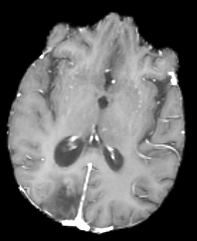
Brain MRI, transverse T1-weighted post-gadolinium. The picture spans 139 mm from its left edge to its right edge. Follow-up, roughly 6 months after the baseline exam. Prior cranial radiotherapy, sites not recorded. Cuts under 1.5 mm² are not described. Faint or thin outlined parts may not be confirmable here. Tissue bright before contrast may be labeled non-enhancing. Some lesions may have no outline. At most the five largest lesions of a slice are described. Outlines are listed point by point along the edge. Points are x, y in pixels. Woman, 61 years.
There is a surgical cavity in the right parieto-occipital region, 29 × 23 mm on this slice. Position: outline (68, 180) (70, 180) (70, 185) (67, 187) (67, 192) (68, 193) (70, 189) (73, 189) (75, 195) (81, 198) (80, 211) (75, 214) (76, 219) (73, 219) (69, 214) (66, 219) (64, 218) (62, 220) (57, 220) (53, 216) (51, 216) (47, 212) (47, 209) (51, 207) (60, 198) (61, 192) (64, 187) (64, 183) (66, 183). Enhancement along the surgical cavity in the right parieto-occipital region measures 12 mm long and up to 3 mm thick. It barely stands out from the surrounding brain here. In the picture: outline (67, 177) (71, 177) (74, 180) (73, 184) (74, 190) (71, 189) (69, 193) (67, 193) (67, 186) (69, 185) (70, 182) (69, 180) (67, 183) (64, 183) (64, 179).